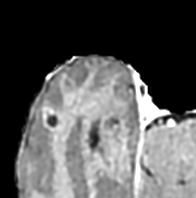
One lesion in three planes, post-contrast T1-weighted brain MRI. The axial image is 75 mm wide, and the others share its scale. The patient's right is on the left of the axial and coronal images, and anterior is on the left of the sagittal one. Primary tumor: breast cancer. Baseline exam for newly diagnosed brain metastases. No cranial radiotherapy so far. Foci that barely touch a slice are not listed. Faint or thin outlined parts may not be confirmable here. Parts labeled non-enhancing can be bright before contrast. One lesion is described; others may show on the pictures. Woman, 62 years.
Axial: 11 × 9 mm.
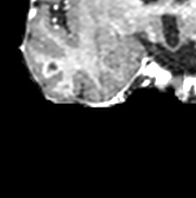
Coronal: 9 × 7 mm.
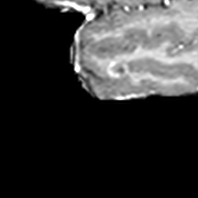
Sagittal: 9 × 7 mm.
The images show an enhancing lesion in the right temporal lobe. Overall size: 11 × 9 mm axially, 6 mm craniocaudally; volume 0.23 mL. The non-enhancing core makes up 19% of its volume.